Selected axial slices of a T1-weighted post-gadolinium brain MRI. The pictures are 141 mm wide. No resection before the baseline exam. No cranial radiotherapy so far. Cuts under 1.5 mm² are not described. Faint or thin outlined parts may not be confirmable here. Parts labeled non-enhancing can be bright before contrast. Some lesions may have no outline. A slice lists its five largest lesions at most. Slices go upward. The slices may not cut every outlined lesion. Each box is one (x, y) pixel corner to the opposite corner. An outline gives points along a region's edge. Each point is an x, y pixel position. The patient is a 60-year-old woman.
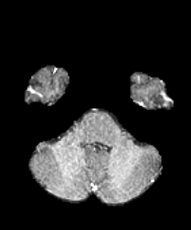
Slice 1: No metastasis is outlined at this level.
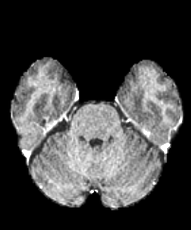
Slice 2: Enhancing nodule in the right cerebellar hemisphere, 4 mm.
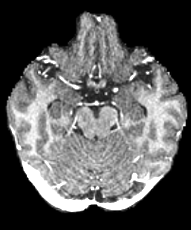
Slice 3: No metastasis recorded here.
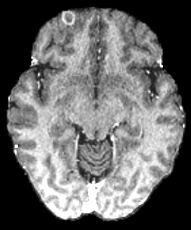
Slice 4: Enhancing lesion in the right frontal lobe, 12 × 11 mm; lesion in the left temporo-occipital region, 4 mm, box (145, 179) to (149, 184).
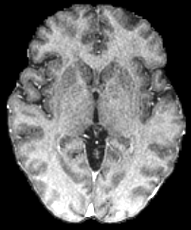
Slice 5: Faint lesion in the left occipital lobe, 6 × 5 mm, outline 118,211 122,212 121,218 115,217.
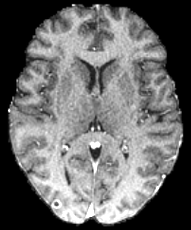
Slice 6: Metastasis in the right parieto-occipital region, 9 × 8 mm; enhancing lesion in the left deep gray matter, 7 × 4 mm.
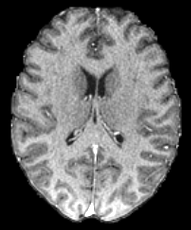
Slice 7: No metastasis recorded here.
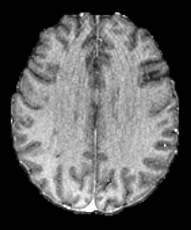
Slice 8: Lesion in the right frontal lobe, 4 mm, box (73, 79) to (78, 83).
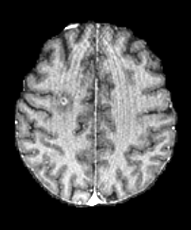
Slice 9: Enhancing lesion in the right frontal lobe, 7 × 6 mm.
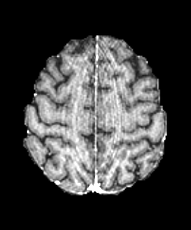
Slice 10: No metastasis is outlined at this level.
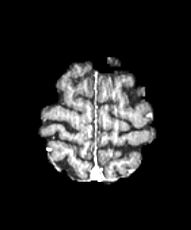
Slice 11: No metastasis is outlined at this level.
Findings: The exam shows eight outlined metastases, 1.0 mL in all. The largest by volume, 12 × 11 mm, is in the right frontal lobe. Seven lie above the tentorium and one below it.
Impression: Multiple brain metastases.